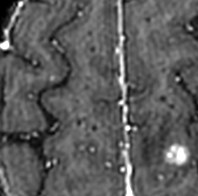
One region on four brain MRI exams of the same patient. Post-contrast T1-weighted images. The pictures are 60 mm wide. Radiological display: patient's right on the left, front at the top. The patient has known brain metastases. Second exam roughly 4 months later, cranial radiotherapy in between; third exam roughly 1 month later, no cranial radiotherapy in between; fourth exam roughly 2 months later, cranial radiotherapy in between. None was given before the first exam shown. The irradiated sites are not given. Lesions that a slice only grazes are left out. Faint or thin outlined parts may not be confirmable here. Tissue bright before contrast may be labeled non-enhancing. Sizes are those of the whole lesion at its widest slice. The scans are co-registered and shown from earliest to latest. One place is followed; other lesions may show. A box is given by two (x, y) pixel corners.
First exam: 3 mm, 0.007 mL, box (49, 74)-(55, 81).
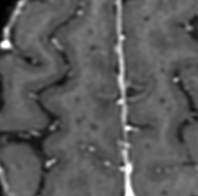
Second exam: no lesion outlined at this place.
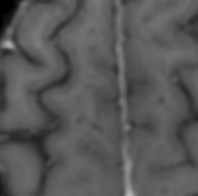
Third exam: no lesion outlined at this place.
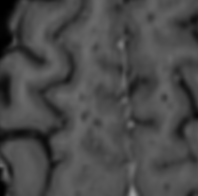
Fourth exam: no lesion outlined at this place.
Findings: Target: a metastasis in the right frontal lobe. On the second exam, it is no longer outlined (previously 3 mm). On the third exam, it still has no outline. On the fourth exam, it still has no outline.
Impression: Lesion in the right frontal lobe: no longer outlined.